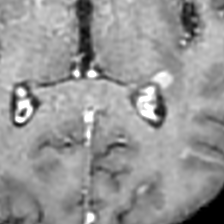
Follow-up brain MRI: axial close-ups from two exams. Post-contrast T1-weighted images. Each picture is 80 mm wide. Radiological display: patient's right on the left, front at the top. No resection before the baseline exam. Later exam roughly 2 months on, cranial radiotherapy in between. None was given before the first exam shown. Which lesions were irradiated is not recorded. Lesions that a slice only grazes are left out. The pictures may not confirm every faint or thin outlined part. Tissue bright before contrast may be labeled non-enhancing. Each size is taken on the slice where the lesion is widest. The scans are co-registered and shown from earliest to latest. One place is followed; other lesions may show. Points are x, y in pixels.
First exam: 8 × 7 mm, 0.16 mL, (164, 79).
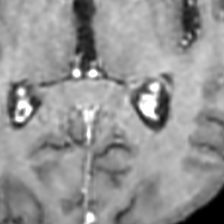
Second exam: no lesion outlined at this place.
Target: a lesion in the left cerebral hemisphere. On the second exam, it is no longer outlined (previously 8 mm).